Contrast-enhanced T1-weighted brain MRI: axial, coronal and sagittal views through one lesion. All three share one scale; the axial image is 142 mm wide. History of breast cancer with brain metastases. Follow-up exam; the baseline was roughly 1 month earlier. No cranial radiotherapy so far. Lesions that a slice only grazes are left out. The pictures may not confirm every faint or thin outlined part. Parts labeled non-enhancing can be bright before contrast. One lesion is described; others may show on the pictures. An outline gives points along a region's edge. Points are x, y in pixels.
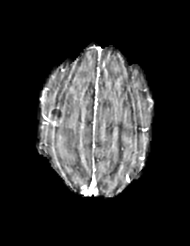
Axial: 15 × 13 mm, outline 51,107 60,107 60,109 64,112 63,122 60,124 60,121 59,120 58,126 53,126 48,119 48,112.
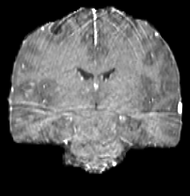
Coronal: 14 × 12 mm, outline 61,21 62,23 60,23 63,24 64,26 63,34 60,37 51,36 48,30 49,24 58,23.
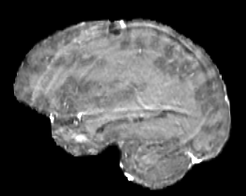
Sagittal: 16 × 14 mm, faint, outline 115,21 119,21 123,26 126,26 126,29 122,31 123,36 120,39 117,39 115,36 112,37 114,35 113,34 106,33 107,24 112,23.
The images show a ring-enhancing metastasis in the right frontal lobe. Overall size: 15 × 13 mm axially, 13 mm craniocaudally; volume 1.0 mL. The non-enhancing core makes up 41% of its volume.